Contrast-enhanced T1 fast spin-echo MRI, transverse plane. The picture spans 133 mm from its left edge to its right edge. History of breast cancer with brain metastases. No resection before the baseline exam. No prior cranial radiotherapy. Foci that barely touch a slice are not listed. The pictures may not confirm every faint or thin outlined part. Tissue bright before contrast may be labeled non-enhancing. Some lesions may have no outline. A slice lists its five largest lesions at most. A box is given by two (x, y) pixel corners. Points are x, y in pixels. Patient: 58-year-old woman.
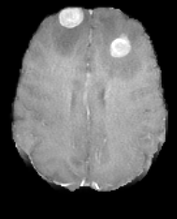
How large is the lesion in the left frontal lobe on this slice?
About 17 × 15 mm.
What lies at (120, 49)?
An enhancing metastasis in the left frontal lobe measures 17 × 15 mm.
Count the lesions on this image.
Two: 20 × 16 mm in the right frontal lobe and 17 × 15 mm in the left frontal lobe.